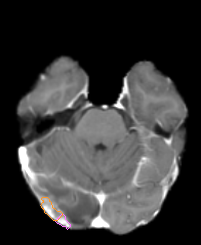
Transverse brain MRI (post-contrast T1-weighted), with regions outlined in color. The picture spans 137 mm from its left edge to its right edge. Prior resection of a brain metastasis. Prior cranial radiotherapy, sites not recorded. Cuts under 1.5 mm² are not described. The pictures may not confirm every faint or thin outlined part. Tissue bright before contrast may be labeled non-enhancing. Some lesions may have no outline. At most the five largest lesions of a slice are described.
Magenta: tumor; orange: surgical cavity.
Findings: There is a surgical cavity near the tentorium on the right, 18 × 9 mm on this slice. Enhancement along the surgical cavity on the right measures 11 × 8 mm.